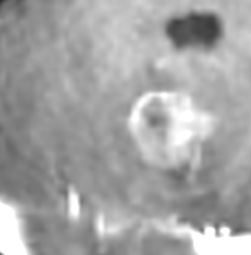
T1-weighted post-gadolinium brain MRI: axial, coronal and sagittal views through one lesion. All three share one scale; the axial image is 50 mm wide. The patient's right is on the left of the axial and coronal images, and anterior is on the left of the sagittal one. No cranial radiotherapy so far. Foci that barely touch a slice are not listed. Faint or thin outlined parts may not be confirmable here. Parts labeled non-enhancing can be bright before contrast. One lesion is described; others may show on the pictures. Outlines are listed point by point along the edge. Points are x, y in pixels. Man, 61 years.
Axial: 18 × 16 mm, outline (143, 92) (189, 92) (218, 120) (185, 167) (150, 167) (130, 143) (126, 114).
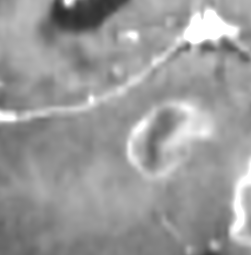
Coronal: 20 × 15 mm, outline (169, 96) (188, 96) (211, 111) (219, 135) (198, 145) (174, 177) (150, 180) (131, 171) (124, 140) (142, 111).
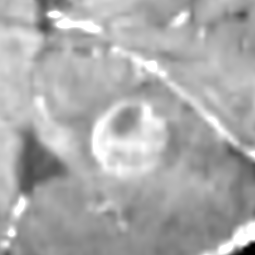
Sagittal: 18 × 15 mm, outline (123, 96) (143, 96) (170, 120) (166, 151) (139, 177) (107, 176) (93, 154) (97, 118).
The images show a metastasis in the right cerebellar hemisphere. Overall size: 18 × 16 mm axially, 17 mm craniocaudally; volume 2.2 mL. The non-enhancing core makes up 9% of its volume.